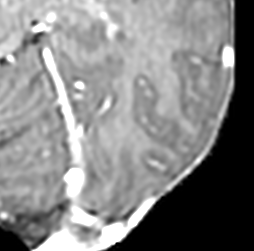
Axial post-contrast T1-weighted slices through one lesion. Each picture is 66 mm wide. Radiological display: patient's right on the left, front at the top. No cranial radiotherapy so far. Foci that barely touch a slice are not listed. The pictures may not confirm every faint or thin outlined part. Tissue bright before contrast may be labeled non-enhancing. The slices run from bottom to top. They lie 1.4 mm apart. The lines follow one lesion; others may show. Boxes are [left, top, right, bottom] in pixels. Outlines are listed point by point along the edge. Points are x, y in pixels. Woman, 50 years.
Slice 1: the lesion has no outline here.
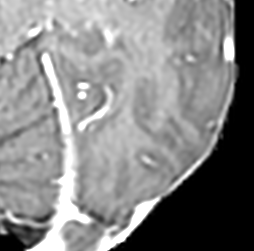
Slice 2: 2 mm, faint, box [156, 121, 163, 128].
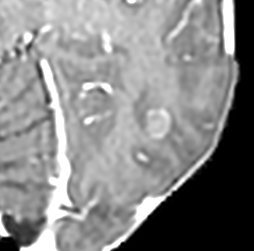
Slice 3: 8 × 8 mm, faint, outline 148,110 166,110 172,119 162,140 153,139 145,131 145,113.
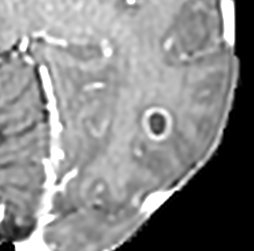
Slice 4: 10 × 9 mm, with a non-enhancing core, outline 146,107 165,107 172,116 169,139 151,142 145,138 142,114.
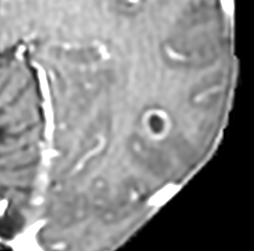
Slice 5: 9 × 8 mm, with a non-enhancing core, outline 151,107 160,107 172,119 169,136 160,142 147,140 142,133 142,116.
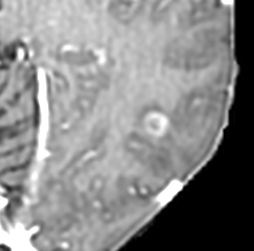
Slice 6: 8 × 8 mm, outline 154,110 166,113 172,125 162,140 148,139 142,130 145,113.
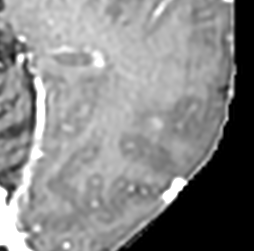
Slice 7: 5 × 5 mm, faint, outline 154,114 167,120 166,131 153,134 150,119.
Findings: The images show an enhancing metastasis in the left temporal lobe. It measures 10 × 9 mm in the axial plane and 8 mm in total height, with a volume of 0.32 mL. The non-enhancing core makes up 14% of its volume.